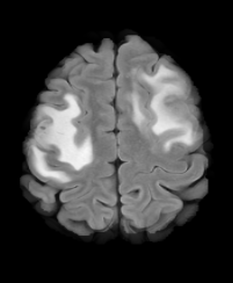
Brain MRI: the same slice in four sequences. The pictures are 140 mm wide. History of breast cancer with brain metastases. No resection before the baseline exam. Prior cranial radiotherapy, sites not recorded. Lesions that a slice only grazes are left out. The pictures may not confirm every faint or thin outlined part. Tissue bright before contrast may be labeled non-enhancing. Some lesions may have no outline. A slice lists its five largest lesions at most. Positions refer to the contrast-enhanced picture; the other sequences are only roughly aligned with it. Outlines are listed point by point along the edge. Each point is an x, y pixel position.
T2 FLAIR image.
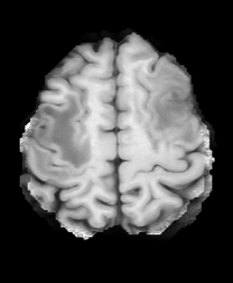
Unenhanced T1-weighted image.
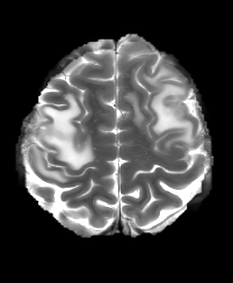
T2-weighted image.
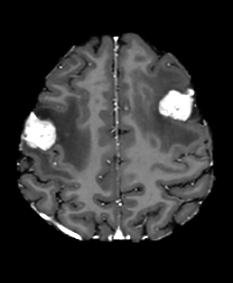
Post-contrast T1-weighted image.
This slice shows two metastases. An enhancing mass, 25 × 22 mm, lies in the right frontoparietal region. T2/FLAIR-bright signal around it, in keeping with edema, spans 47 × 30 mm. Position: outline 31,112 37,117 52,122 57,129 57,141 48,150 32,149 24,139 21,139. There is an enhancing lesion in the left frontal lobe, measuring 25 × 21 mm. Surrounding edema measures 53 × 40 mm on this slice. Location in the picture: outline 187,89 195,91 194,108 188,120 176,121 160,115 158,103 170,90 184,92.